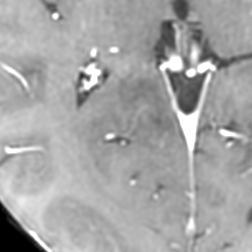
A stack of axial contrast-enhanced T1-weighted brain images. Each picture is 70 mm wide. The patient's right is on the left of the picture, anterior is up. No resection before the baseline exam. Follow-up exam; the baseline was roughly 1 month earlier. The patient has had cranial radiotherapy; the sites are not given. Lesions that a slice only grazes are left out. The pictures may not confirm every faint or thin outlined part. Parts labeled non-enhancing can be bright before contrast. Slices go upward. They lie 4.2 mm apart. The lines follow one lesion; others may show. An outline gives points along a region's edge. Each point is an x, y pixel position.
Slice 1: the lesion has no outline here.
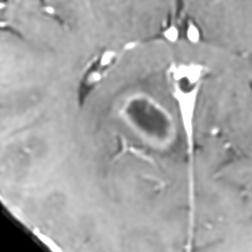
Slice 2: 20 × 13 mm, with a non-enhancing core, outline (131, 89) (146, 91) (174, 113) (178, 130) (171, 148) (149, 149) (117, 120) (114, 103).
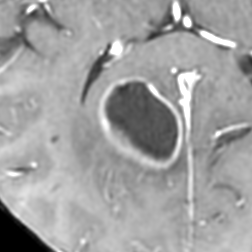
Slice 3: 29 × 22 mm, with a non-enhancing core, outline (130, 72) (147, 76) (184, 116) (182, 153) (165, 171) (121, 159) (101, 138) (96, 101) (110, 79).
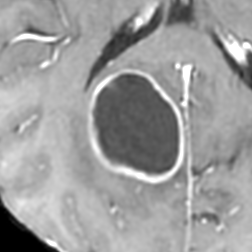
Slice 4: 34 × 28 mm, with a non-enhancing core, outline (119, 66) (152, 71) (184, 111) (187, 158) (164, 184) (108, 174) (89, 154) (89, 90).
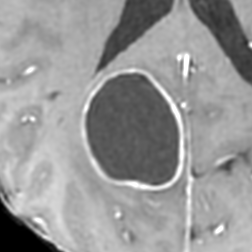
Slice 5: 37 × 30 mm, with a non-enhancing core, outline (121, 65) (153, 71) (185, 111) (188, 166) (166, 193) (103, 183) (78, 142) (89, 87).
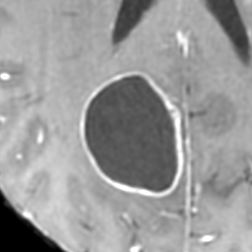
Slice 6: 38 × 30 mm, with a non-enhancing core, outline (131, 65) (148, 71) (184, 116) (188, 168) (165, 200) (108, 188) (78, 147) (84, 97).
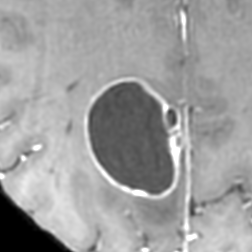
Slice 7: 37 × 29 mm, with a non-enhancing core, outline (123, 73) (147, 79) (184, 116) (184, 175) (158, 203) (112, 189) (84, 152) (84, 105).
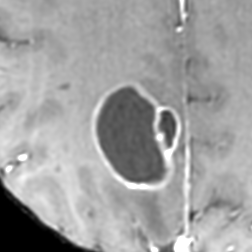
Slice 8: 33 × 26 mm, with a non-enhancing core, outline (120, 79) (135, 79) (184, 121) (174, 182) (160, 194) (114, 184) (89, 142) (89, 108).
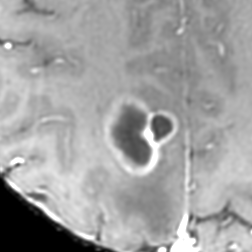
Slice 9: 24 × 22 mm, with a non-enhancing core, outline (121, 95) (141, 97) (178, 118) (177, 136) (147, 178) (123, 173) (102, 141) (102, 119) (112, 99).
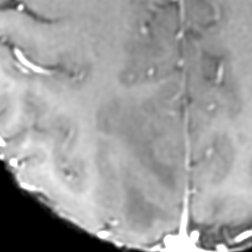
Slice 10: the lesion has no outline here.
- The images show a largely non-enhancing metastasis in the right parieto-occipital region.
- Overall size: 38 × 30 mm axially, 36 mm craniocaudally; volume 20 mL.
- About 63% of the lesion does not enhance.